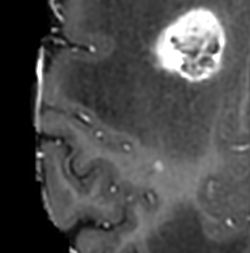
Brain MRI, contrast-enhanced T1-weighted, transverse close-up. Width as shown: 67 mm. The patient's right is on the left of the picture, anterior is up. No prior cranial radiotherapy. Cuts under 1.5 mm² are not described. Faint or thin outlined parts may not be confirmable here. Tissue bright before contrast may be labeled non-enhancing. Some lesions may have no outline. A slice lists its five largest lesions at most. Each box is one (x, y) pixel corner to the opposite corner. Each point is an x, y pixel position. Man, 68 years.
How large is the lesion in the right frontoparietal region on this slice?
About 4 mm.
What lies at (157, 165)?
A metastasis, 4 mm, lies in the right frontoparietal region.
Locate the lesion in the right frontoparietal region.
Box (153, 160) to (163, 174).